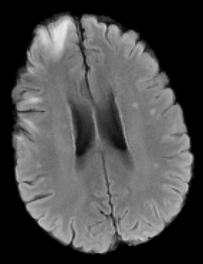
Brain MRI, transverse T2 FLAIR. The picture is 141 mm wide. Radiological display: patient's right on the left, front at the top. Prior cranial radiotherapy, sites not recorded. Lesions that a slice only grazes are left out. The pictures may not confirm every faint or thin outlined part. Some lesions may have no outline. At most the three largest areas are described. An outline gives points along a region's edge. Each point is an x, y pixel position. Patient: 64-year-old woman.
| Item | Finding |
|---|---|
| Edema 1 | 32 × 23 mm; outline (64, 17) (70, 17) (74, 27) (69, 31) (64, 52) (56, 61) (37, 43) (37, 30) (40, 27) (47, 30) (50, 24) |